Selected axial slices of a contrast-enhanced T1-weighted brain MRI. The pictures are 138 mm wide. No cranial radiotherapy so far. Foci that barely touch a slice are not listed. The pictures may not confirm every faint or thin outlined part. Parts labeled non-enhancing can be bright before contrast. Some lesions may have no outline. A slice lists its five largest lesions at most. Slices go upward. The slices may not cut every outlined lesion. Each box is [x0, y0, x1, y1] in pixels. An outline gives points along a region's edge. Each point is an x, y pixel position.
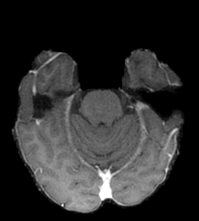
Slice 1: No metastasis recorded here.
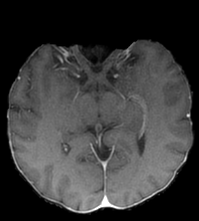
Slice 2: No metastasis recorded here.
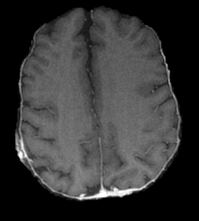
Slice 3: Thin, surface-based enhancing metastasis over the right parietal region, 15 mm long and up to 6 mm thick, (19, 147).
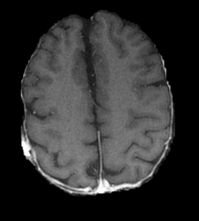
Slice 4: Plaque-like enhancing deposit over the right parietal region, 20 × 8 mm, (28, 151).
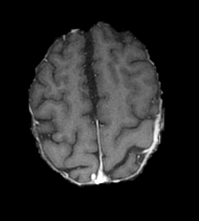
Slice 5: Plaque-like enhancing deposit over the left frontoparietal region, 27 mm long and up to 4 mm thick, (156, 130).
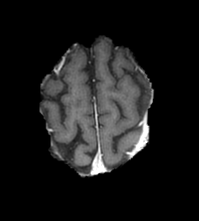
Slice 6: Thin, surface-based enhancing metastasis over the left frontoparietal region, 34 mm long and up to 6 mm thick, (144, 138).
Findings: The exam shows two outlined metastases, 2.9 mL in all. The largest by volume lies over the left frontoparietal region and measures 34 × 9 mm.
Impression: Multiple brain metastases.